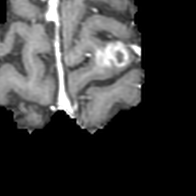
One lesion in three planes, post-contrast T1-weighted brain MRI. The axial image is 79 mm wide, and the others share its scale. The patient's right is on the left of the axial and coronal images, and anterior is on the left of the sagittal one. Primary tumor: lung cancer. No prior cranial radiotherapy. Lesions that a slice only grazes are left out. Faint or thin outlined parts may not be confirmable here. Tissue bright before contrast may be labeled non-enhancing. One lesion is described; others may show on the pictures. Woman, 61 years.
Axial: 17 × 13 mm.
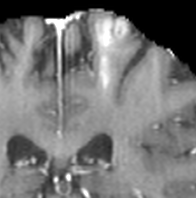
Coronal: 32 × 15 mm.
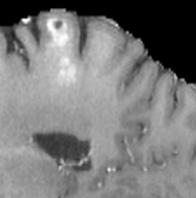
Sagittal: 32 × 12 mm.
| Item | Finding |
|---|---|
| Lesion | enhancing metastasis in the left frontoparietal region |
| Size | 17 × 13 mm axial, 33 mm high, 1.8 mL |
| Part labeled non-enhancing | 25% |